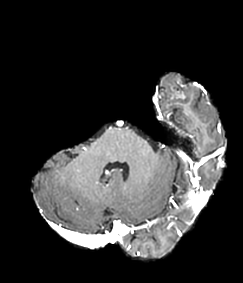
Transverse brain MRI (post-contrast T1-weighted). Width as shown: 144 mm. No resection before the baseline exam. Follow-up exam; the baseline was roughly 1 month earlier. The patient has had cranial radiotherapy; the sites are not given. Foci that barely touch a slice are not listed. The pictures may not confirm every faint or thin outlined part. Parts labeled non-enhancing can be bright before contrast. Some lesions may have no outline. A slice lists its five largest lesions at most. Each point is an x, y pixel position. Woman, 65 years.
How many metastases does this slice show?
One: 11 × 8 mm in three parts in the left temporal lobe.
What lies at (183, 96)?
In the left temporal lobe there is a metastasis, 11 × 8 mm in three parts.